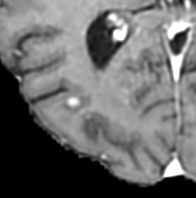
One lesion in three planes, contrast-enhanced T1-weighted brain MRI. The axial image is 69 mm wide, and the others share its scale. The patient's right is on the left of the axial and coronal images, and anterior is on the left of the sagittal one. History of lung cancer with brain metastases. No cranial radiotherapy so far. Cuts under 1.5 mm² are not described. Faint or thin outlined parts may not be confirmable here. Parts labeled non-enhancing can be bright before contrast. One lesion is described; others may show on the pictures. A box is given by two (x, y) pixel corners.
Axial: 6 × 6 mm, box (66, 94)-(82, 110).
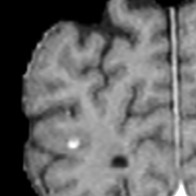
Coronal: 6 × 5 mm, box (66, 138)-(82, 152).
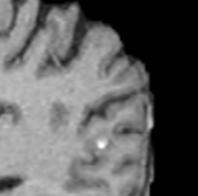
Sagittal: 6 × 5 mm, box (94, 138)-(110, 151).
- There is an enhancing metastasis in the right parieto-occipital region.
- Overall size: 6 × 6 mm axially, 5 mm craniocaudally; volume 0.07 mL.